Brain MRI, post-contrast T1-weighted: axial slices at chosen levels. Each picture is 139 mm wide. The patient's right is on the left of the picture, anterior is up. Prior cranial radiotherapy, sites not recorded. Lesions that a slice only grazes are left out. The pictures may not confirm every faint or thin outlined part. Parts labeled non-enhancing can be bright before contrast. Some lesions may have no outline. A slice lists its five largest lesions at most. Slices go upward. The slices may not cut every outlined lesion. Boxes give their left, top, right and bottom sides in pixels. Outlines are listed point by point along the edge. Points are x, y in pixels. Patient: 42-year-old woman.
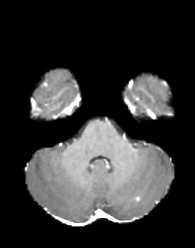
Slice 1: Metastasis in the left cerebellar hemisphere, 5 × 5 mm, (137, 198).
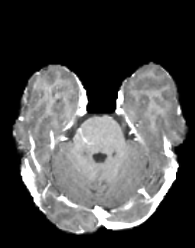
Slice 2: No metastasis is outlined at this level.
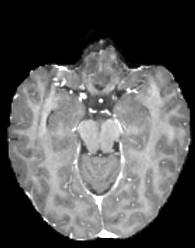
Slice 3: No lesion marked on this slice.
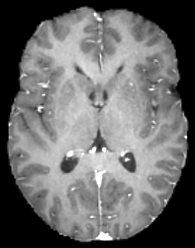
Slice 4: No metastasis recorded here.
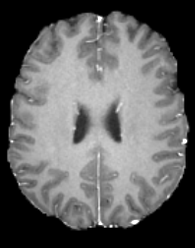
Slice 5: No lesion marked on this slice.
Outlined metastases on these slices: one. The largest by volume, 5 × 5 mm, is in the left cerebellar hemisphere.